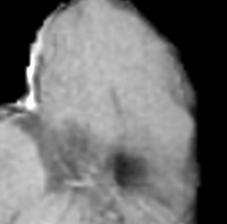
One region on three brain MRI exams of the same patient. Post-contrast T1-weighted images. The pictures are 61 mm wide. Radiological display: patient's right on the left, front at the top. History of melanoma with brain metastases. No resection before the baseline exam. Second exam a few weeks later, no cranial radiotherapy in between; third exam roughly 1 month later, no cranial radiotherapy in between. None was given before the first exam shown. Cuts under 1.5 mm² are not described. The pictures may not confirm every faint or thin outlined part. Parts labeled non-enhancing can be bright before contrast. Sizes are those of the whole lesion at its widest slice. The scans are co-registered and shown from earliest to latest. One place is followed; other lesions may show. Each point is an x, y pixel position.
First exam: no lesion outlined at this place.
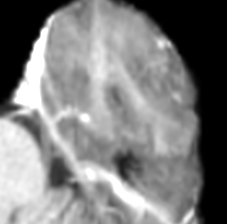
Second exam: 4 mm, 0.03 mL, faint, (177, 93).
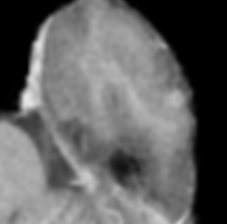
Third exam: 7 × 5 mm, 0.17 mL, faint, (170, 97).
A lesion in the left temporal lobe is followed. On the second exam, it has newly appeared (4 mm). On the third exam, it is larger: 7 mm, previously 4 mm.